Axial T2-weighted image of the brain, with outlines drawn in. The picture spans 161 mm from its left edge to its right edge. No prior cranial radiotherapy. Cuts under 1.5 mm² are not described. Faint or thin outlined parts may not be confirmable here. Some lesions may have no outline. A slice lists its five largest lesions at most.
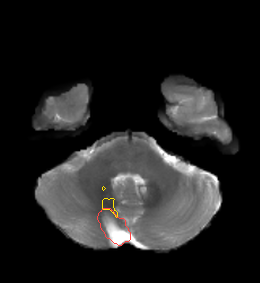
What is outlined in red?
There is a surgical cavity in the right cerebellar hemisphere, 25 × 16 mm on this slice.
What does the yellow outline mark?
Edema, covering 0.5 cm² of this slice.